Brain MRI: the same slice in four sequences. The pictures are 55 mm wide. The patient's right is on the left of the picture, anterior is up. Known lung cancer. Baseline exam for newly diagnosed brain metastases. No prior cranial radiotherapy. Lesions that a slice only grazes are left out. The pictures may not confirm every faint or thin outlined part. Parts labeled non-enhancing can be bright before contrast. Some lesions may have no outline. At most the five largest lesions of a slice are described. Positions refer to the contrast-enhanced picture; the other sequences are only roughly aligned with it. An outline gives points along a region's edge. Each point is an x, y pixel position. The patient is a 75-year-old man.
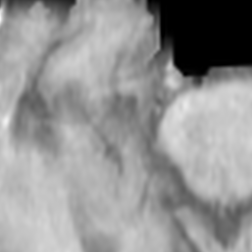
Unenhanced T1-weighted image.
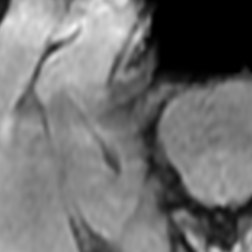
T2 FLAIR image.
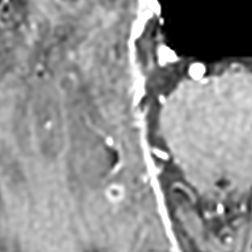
Post-contrast T1-weighted image.
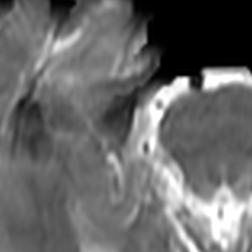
T2-weighted image.
{"lesion 1": "enhancing metastasis in the right temporal lobe, 6 × 5 mm, no edema outlined; outline (112, 182) (124, 183) (127, 194) (119, 209) (112, 208) (101, 193)"}